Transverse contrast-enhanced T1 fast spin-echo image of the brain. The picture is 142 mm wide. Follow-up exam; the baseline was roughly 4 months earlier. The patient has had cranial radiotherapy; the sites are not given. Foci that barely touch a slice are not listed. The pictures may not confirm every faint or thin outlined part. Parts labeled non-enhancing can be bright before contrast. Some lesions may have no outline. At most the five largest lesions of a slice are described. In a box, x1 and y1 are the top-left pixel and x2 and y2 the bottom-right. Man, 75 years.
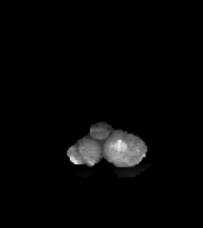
{"lesion 1": "metastasis in the left medial cerebellum, 6 × 5 mm; box x1=108 y1=143 x2=115 y2=150"}